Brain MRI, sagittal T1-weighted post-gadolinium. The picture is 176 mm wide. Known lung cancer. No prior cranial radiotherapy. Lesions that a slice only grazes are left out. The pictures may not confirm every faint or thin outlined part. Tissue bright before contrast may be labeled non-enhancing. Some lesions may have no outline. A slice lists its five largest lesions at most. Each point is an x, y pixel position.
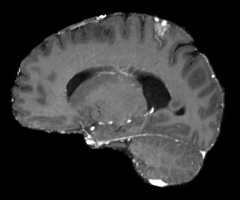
{"lesions on this slice": 2, "lesion 1": "lesion in the right frontoparietal region, 8 × 5 mm in two parts, with a part labeled non-enhancing; parts at (130, 59) and (134, 55)", "lesion 2": "metastasis in the right parietal lobe, 15 × 12 mm in two parts, non-enhancing center; parts at (161, 28) and (156, 21)"}